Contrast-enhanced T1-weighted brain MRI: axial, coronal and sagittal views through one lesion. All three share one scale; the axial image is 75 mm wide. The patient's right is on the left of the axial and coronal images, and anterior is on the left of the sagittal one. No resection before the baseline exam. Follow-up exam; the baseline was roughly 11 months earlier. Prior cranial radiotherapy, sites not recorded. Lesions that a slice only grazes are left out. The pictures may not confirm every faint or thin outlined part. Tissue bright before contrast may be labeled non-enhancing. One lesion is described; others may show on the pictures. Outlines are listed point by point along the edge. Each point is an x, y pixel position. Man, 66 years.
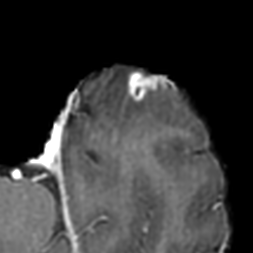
Axial: 11 × 10 mm, outline 133,70 158,77 157,91 152,92 143,103 135,103 127,95 127,76.
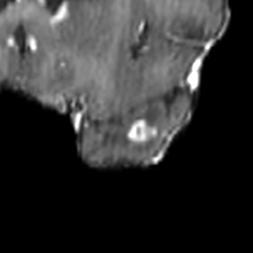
Coronal: 10 × 8 mm, outline 135,120 147,120 152,126 157,127 157,134 148,143 132,143 127,140 127,128.
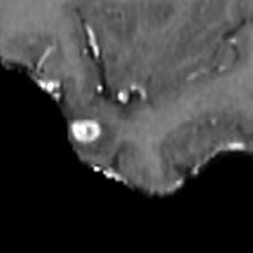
Sagittal: 10 × 8 mm, outline 73,120 98,120 103,134 94,143 77,143 70,133.
- The images show a metastasis in the left temporal lobe.
- Overall size: 11 × 10 mm axially, 7 mm craniocaudally; volume 0.31 mL.